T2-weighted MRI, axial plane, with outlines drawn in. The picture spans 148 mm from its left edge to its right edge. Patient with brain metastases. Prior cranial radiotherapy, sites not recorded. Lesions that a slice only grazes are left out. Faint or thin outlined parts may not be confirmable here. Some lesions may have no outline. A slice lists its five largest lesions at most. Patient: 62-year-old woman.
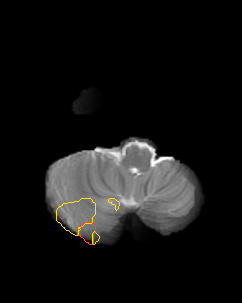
Red: tumor; yellow: T2-bright signal (edema or treatment change).
A metastasis in the right cerebellar hemisphere measures 14 × 12 mm. Bright T2/FLAIR signal (edema or treatment change) of 26 × 21 mm surrounds it.